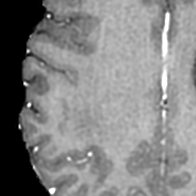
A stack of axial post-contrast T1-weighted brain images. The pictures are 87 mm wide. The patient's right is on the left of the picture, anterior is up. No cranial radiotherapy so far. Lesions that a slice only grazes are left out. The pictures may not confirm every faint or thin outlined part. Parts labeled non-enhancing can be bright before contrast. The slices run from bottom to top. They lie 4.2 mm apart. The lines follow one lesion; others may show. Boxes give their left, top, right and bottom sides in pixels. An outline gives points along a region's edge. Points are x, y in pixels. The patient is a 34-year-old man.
Slice 1: the lesion has no outline here.
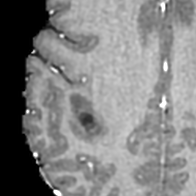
Slice 2: 15 × 13 mm, with a non-enhancing core, box left=74, top=108, right=102, bottom=137.
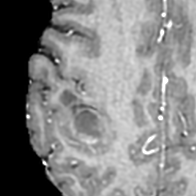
Slice 3: 23 × 16 mm, with a non-enhancing core, box left=66, top=102, right=110, bottom=148.
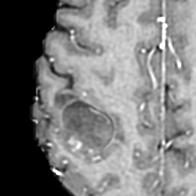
Slice 4: 27 × 22 mm, with a non-enhancing core, box left=61, top=102, right=113, bottom=156.
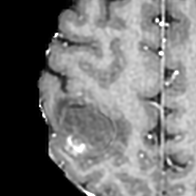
Slice 5: 26 × 22 mm, with a non-enhancing core, box left=63, top=105, right=112, bottom=155.
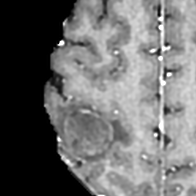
Slice 6: 22 × 16 mm, with a non-enhancing core, box left=67, top=110, right=110, bottom=154.
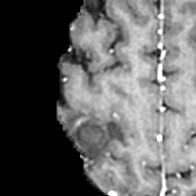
Slice 7: 14 × 11 mm in two parts, with a non-enhancing core, parts at outline (86, 114) (89, 114) (90, 120) (82, 122) (76, 127) (74, 123) and box left=82, top=124, right=101, bottom=143.
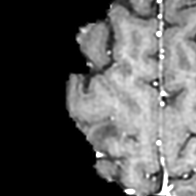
Slice 8: the lesion has no outline here.
- The images show a largely non-enhancing metastasis in the right frontoparietal region.
- Overall size: 27 × 22 mm axially, 25 mm craniocaudally; volume 6.4 mL.
- The non-enhancing core makes up 97% of its volume.